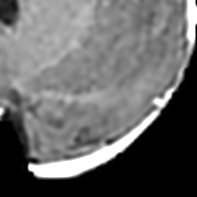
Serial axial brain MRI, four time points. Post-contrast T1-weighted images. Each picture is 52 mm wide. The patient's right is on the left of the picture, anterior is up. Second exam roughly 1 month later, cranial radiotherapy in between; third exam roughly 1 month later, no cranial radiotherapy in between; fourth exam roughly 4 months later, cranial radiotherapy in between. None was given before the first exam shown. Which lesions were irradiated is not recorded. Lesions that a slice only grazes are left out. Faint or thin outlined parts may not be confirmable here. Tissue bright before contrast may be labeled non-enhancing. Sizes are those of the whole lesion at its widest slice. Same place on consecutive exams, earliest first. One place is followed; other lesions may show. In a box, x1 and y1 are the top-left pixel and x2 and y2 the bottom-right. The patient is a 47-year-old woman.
First exam: no lesion outlined at this place.
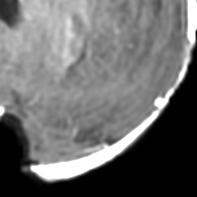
Second exam: no lesion outlined at this place.
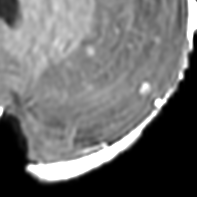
Third exam: 4 mm, 0.03 mL, box x1=138 y1=81 x2=150 y2=95.
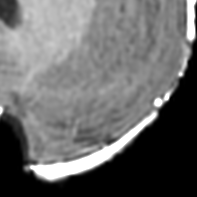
Fourth exam: no lesion outlined at this place.
{"lesion": "metastasis in the left cerebellar hemisphere", "second exam": "has no outline yet", "third exam": "was not there before and measures 4 mm", "fourth exam": "is not outlined any more (4 mm before)"}